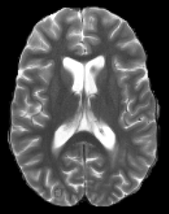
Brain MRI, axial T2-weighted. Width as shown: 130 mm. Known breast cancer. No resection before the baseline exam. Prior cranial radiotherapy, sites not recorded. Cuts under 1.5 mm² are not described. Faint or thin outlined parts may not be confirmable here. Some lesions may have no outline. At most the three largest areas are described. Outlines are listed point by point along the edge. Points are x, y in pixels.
- Edema of 20 × 12 mm is seen at this level, with no outlined lesion in it. Extent of the bright signal: outline 118,141 121,141 127,149 126,163 121,164 119,162 116,166 112,166 113,152.
- Bright signal of 14 × 11 mm, edema or treatment change, lies around a 7 × 7 mm lesion in the right parieto-occipital region. Extent of the bright signal: outline 56,186 61,186 61,188 57,188 56,189 56,194 57,195 60,195 64,192 64,200 62,201 62,203 58,203 57,201 54,201 52,197 50,196 50,189 54,188.
- Bright signal of 9 × 5 mm, edema or treatment change, borders a 5 × 4 mm lesion in the left cerebral hemisphere. Extent of the bright signal: outline 98,66 103,66 104,67 97,76 94,74 98,69.